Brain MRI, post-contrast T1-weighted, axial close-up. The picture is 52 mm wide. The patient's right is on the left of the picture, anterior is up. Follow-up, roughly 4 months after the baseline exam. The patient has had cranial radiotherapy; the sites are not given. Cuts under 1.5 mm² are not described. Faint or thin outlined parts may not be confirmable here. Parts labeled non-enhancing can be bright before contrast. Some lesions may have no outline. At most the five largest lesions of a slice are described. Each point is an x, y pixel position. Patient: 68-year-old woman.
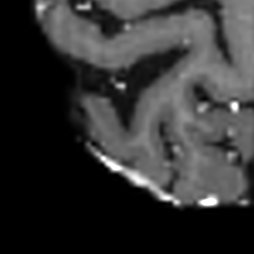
There is a plaque-like enhancing deposit over the right parietal region, measuring 22 mm long and up to 3 mm thick. Position: (130, 172).